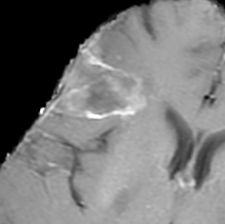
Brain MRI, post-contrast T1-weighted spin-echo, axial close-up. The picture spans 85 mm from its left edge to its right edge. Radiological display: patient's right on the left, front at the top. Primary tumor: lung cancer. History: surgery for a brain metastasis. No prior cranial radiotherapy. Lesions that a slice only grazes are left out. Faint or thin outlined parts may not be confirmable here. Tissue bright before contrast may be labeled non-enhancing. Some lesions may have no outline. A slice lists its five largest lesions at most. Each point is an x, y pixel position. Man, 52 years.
Postoperative cavity in the right frontal lobe, 24 × 16 mm. Position: (81, 70). Enhancing tissue at the cavity margin, 32 × 28 mm, lies in the right fronto-insular region. Its enhancement is faint at this level. Location in the picture: (125, 89).